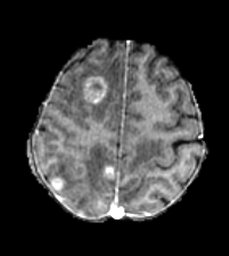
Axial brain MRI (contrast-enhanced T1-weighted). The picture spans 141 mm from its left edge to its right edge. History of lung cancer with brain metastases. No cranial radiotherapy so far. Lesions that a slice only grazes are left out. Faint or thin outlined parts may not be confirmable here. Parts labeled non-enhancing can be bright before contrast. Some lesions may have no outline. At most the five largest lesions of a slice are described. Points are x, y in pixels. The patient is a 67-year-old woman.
Three lesions are outlined on this slice. An enhancing nodule, 10 × 9 mm, lies in the right parietal lobe. Position: (57, 183). An enhancing lesion in the right frontal lobe measures 18 × 17 mm. A non-enhancing core lies within it. In the picture: (95, 88). There is a metastasis in the right frontoparietal region, measuring 10 × 8 mm. Position: (109, 172).